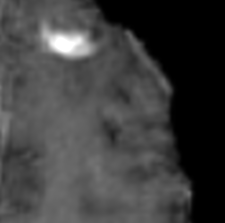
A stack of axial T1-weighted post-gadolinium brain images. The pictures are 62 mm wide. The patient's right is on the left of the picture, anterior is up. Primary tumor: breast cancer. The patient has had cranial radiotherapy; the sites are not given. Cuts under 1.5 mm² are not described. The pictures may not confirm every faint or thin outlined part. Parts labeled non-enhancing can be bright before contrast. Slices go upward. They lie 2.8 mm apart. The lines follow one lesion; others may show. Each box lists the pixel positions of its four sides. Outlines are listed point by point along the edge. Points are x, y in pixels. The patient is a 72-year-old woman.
Slice 1: the lesion has no outline here.
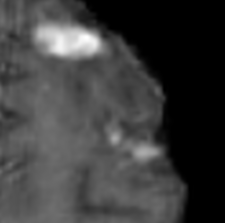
Slice 2: 17 × 7 mm, outline (107, 125) (119, 130) (122, 137) (133, 145) (161, 147) (163, 156) (155, 158) (151, 163) (137, 162) (128, 151) (112, 147) (106, 137).
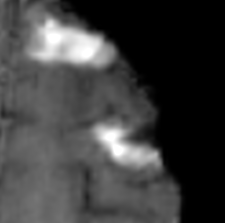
Slice 3: 24 × 11 mm, box left=88, top=122, right=163, bottom=171.
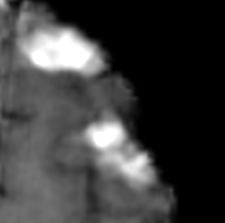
Slice 4: 24 × 14 mm, box left=81, top=114, right=155, bottom=188.
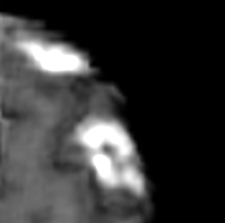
Slice 5: 27 × 17 mm, box left=73, top=114, right=145, bottom=196.
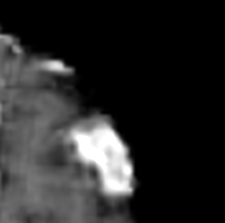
Slice 6: 26 × 14 mm, box left=63, top=114, right=132, bottom=196.
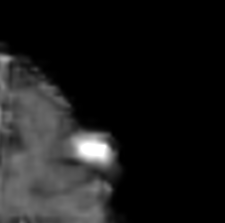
Slice 7: 13 × 10 mm, box left=71, top=132, right=112, bottom=165.
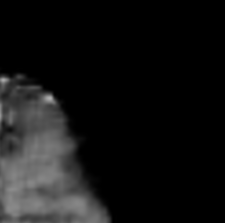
Slice 8: the lesion has no outline here.
- The images show an enhancing lesion in the left frontal lobe.
- Overall size: 27 × 17 mm axially, 18 mm craniocaudally; volume 2.8 mL.